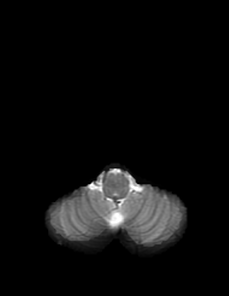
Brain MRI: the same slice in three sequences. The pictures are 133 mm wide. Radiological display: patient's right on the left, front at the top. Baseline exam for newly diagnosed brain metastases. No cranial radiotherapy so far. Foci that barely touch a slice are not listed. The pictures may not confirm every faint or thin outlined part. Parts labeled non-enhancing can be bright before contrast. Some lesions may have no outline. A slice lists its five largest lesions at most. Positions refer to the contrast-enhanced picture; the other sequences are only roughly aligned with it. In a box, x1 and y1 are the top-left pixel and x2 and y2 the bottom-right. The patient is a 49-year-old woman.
T2-weighted image.
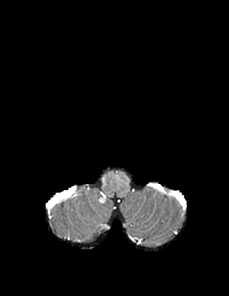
T1-weighted post-gadolinium image.
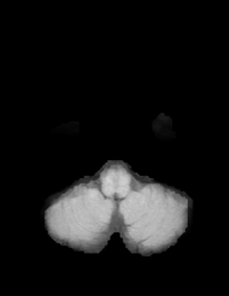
Unenhanced T1-weighted image.
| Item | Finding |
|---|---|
| Lesion 1 | enhancing nodule in the right medial cerebellum, 5 × 4 mm; box x1=99 y1=197 x2=106 y2=204 |